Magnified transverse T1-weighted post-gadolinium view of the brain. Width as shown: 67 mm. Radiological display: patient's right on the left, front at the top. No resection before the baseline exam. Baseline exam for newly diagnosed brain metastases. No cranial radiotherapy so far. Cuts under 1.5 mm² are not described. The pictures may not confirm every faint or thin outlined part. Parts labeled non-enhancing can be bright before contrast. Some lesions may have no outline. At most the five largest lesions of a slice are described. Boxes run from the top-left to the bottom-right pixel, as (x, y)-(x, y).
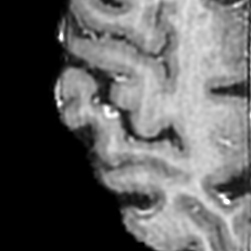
- An enhancing nodule in the right frontoparietal region measures 6 × 3 mm. Position: box (102, 105)-(121, 118).